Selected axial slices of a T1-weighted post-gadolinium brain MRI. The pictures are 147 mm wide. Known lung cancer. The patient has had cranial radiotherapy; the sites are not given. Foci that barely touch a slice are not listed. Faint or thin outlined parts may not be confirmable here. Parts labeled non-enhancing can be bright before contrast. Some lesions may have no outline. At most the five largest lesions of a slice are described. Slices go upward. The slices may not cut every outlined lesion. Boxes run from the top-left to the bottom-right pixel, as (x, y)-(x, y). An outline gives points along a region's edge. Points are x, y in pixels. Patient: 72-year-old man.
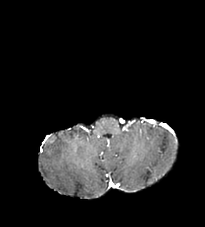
Slice 1: No metastasis recorded here.
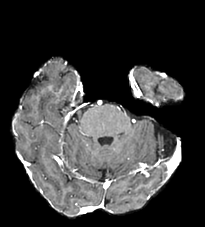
Slice 2: No metastasis recorded here.
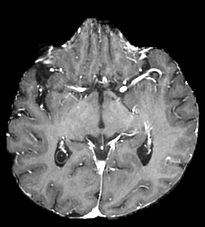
Slice 3: Faint lesion in the left temporoparietal region, 12 × 7 mm, outline (166, 157) (171, 157) (173, 159) (174, 159) (174, 160) (175, 161) (177, 161) (178, 160) (178, 159) (181, 159) (181, 163) (180, 164) (178, 163) (177, 163) (176, 164) (174, 163) (170, 163) (170, 162) (168, 160) (167, 162) (168, 163) (168, 166) (165, 166) (165, 165) (164, 163) (165, 162) (165, 160) (166, 159).
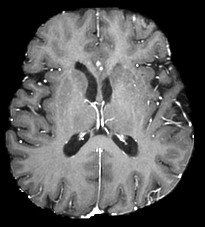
Slice 4: No metastasis is outlined at this level.
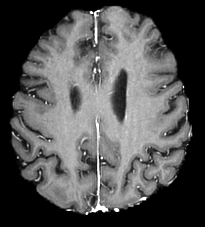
Slice 5: No metastasis is outlined at this level.
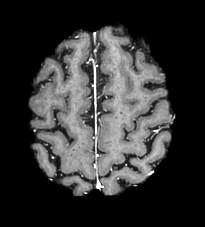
Slice 6: No metastasis is outlined at this level.
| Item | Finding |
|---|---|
| Metastasis | single, 12 × 7 mm in the left temporoparietal region, 0.20 mL |